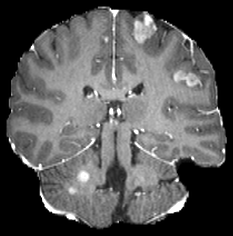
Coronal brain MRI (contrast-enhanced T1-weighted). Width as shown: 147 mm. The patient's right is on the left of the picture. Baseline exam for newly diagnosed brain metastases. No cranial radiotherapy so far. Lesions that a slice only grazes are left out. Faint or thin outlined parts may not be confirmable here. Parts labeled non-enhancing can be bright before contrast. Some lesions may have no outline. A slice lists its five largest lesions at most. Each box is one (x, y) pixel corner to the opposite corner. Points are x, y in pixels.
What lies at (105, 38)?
An enhancing lesion in the right frontal lobe measures 5 mm.
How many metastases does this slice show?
Five: 6 × 6 mm in the right cerebellar hemisphere, 9 × 8 mm in the right cerebellar hemisphere, 5 mm in the right frontal lobe, 19 × 14 mm in the left frontal lobe and 17 × 10 mm in the left frontoparietal region.
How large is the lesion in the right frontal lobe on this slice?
About 5 mm.